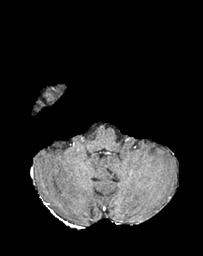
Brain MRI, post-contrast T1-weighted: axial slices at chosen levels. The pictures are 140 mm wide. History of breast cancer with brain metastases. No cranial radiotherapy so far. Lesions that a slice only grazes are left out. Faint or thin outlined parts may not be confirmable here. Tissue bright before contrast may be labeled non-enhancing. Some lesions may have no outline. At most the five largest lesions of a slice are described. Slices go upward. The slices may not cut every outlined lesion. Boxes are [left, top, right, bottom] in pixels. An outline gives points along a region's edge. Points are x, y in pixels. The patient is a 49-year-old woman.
Slice 1: No metastasis is outlined at this level.
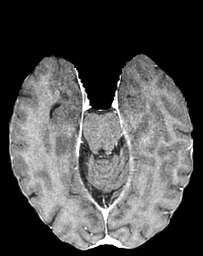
Slice 2: No lesion marked on this slice.
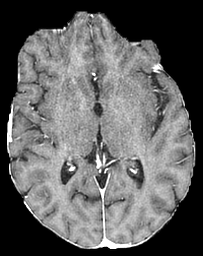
Slice 3: No lesion marked on this slice.
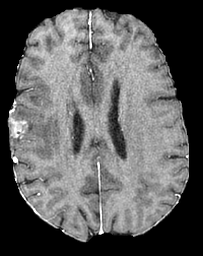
Slice 4: Enhancing tissue at the cavity margin in the right frontoparietal region, 12 mm long and up to 4 mm thick; surgical cavity in the right frontoparietal region, 21 × 17 mm.
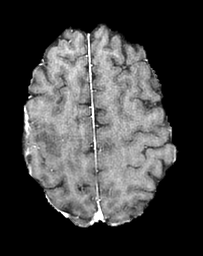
Slice 5: No metastasis is outlined at this level.
Findings: Surgical cavity in the right frontoparietal region, 29 × 16 mm, with 0.14 mL of enhancing tissue at its margin.